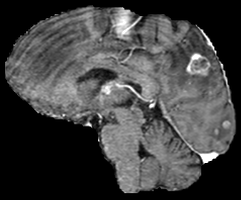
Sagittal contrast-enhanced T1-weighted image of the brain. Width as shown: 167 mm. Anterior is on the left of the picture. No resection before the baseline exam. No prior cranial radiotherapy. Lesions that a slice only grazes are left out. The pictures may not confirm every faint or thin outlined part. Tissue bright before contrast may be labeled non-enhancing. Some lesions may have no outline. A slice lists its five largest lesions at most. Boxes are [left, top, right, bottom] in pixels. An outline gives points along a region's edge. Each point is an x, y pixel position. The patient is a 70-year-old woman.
{"lesion 1": "poorly enhancing lesion in the right parietal lobe, 4 mm; box [183, 88, 187, 92]", "lesion 2": "enhancing metastasis in the right parieto-occipital region, 19 × 18 mm; outline 193,53 200,53 210,61 208,76 190,76 185,71", "lesion 3": "faint lesion in the right occipital lobe, 5 × 4 mm; outline 215,128 218,128 219,130 218,135 213,132", "lesion 4": "metastasis in the right occipital lobe, 6 × 6 mm; outline 224,121 229,121 231,123 231,126 226,129 222,126"}